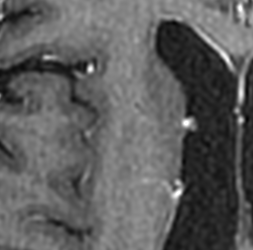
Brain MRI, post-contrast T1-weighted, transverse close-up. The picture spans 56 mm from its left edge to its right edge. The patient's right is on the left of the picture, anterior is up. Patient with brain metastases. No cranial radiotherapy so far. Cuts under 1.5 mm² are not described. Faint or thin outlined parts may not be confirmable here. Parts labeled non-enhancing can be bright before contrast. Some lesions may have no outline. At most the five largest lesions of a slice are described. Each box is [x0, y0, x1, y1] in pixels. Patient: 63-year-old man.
A metastasis, 4 mm, lies in the right deep gray matter. In the picture: box [182, 116, 198, 132].